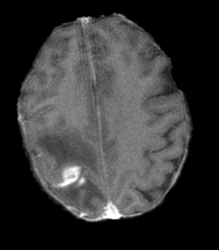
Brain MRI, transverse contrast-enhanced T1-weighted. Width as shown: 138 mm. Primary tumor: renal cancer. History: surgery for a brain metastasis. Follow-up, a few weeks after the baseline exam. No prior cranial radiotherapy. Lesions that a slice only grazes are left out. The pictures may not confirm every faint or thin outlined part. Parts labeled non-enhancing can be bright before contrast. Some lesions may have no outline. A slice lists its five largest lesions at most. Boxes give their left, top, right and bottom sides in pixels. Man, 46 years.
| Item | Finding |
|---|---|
| Lesion 1 | metastasis in the right frontoparietal region, 20 × 17 mm; box left=55, top=163, right=86, bottom=188 |